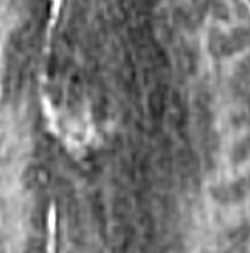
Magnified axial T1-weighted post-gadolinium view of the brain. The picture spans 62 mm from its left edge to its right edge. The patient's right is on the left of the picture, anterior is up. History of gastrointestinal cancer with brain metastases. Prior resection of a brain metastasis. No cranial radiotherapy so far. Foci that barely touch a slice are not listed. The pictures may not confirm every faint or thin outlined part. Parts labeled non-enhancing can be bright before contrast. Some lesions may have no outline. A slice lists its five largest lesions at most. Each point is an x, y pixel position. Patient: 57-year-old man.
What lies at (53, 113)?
Enhancement along the surgical cavity, 19 × 10 mm in two parts, lies near the midline.